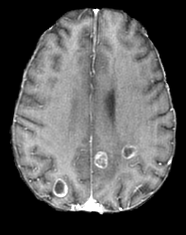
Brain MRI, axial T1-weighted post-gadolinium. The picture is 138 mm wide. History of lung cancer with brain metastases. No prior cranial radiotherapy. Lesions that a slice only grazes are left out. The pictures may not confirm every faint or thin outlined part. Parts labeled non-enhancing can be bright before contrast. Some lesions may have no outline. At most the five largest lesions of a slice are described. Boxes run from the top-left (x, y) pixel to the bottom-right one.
Findings: This slice shows three metastases. A centrally non-enhancing metastasis in the right parietal lobe measures 15 × 12 mm. It enhances as a rim around a non-enhancing center. Position: box (53, 177) to (68, 197). In the left parietal lobe there is a metastatic lesion, 14 × 12 mm. It has a non-enhancing center. Location in the picture: box (93, 151) to (108, 169). In the left frontoparietal region there is an enhancing metastasis, 14 × 12 mm. Its center does not enhance. Location in the picture: box (121, 144) to (138, 160).
Impression: Multiple brain metastases.